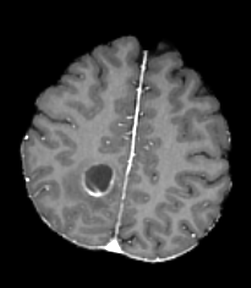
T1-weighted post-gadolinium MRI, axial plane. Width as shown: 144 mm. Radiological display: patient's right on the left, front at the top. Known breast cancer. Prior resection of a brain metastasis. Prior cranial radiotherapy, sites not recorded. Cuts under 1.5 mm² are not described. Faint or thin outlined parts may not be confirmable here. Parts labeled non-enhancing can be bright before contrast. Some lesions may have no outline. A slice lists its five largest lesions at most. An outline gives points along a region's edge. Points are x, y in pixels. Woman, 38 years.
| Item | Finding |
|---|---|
| Cavity | in the right cerebral hemisphere, 18 × 15 mm; outline 99,164 110,165 110,185 105,192 98,189 92,192 87,188 85,174 92,165 |
| Lesion 1 | enhancing tissue at the cavity margin in the right cerebral hemisphere, 21 mm long and up to 5 mm thick; outline 91,163 99,163 99,165 93,165 90,170 86,173 87,187 90,188 93,192 94,192 96,188 103,192 104,192 110,183 111,172 112,171 115,172 114,188 105,197 92,197 90,196 86,193 82,188 82,185 79,183 82,178 83,168 |